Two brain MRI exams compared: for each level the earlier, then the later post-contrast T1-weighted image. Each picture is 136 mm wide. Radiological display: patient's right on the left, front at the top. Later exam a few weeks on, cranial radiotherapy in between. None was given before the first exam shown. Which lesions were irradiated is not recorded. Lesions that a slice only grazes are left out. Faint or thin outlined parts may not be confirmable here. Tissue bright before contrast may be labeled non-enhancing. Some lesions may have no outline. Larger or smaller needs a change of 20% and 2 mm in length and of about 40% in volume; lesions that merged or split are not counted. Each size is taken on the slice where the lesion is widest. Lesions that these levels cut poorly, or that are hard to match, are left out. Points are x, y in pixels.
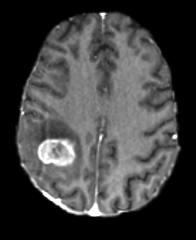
Level 1, earlier: lesion in the right cerebral hemisphere, 32 mm, (59, 152).
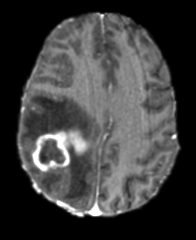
Level 1, later: the lesion in the right cerebral hemisphere is larger: 44 mm, previously 32 mm (volume 11 to 26 mL), (52, 150).
- Among the lesions described: one larger.